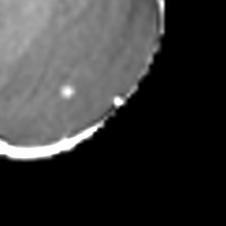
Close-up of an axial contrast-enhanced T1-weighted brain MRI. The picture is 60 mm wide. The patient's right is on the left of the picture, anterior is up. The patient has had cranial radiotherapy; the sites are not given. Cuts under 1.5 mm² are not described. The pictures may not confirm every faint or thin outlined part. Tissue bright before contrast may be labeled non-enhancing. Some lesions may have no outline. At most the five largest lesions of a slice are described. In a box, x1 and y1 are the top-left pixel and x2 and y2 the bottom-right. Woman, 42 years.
Findings: An enhancing nodule in the left cerebellar hemisphere measures 5 × 4 mm. Position: box x1=59 y1=83 x2=75 y2=102.
Impression: Enhancing nodule in the left cerebellar hemisphere.